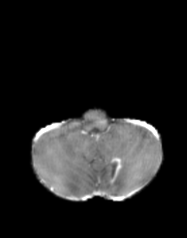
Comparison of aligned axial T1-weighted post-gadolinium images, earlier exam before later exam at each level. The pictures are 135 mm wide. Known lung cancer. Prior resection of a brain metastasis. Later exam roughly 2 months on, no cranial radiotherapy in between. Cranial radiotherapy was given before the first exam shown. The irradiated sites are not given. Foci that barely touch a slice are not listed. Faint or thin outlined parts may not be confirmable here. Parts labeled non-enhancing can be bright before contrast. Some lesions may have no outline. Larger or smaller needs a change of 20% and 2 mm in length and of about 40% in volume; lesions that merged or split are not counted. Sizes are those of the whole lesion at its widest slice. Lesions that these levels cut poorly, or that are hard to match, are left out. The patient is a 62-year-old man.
Level 1, earlier: enhancement along the surgical cavity in the left cerebellar hemisphere, 23 mm.
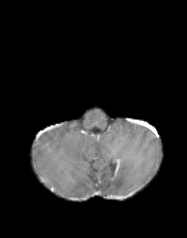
Level 1, later: the enhancement along the surgical cavity in the left cerebellar hemisphere has shrunk from 23 to 17 mm.
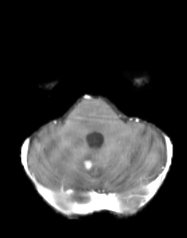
Level 2, earlier: lesion in the right medial cerebellum, 10 mm.
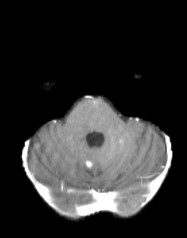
Level 2, later: the lesion in the right medial cerebellum has shrunk from 10 to 7 mm (volume 0.26 to 0.13 mL).
{"outlined metastases apart from tissue at the site of surgery": "1 earlier, 1 later", "their volume": "0.26 to 0.13 mL", "changes": "two smaller"}